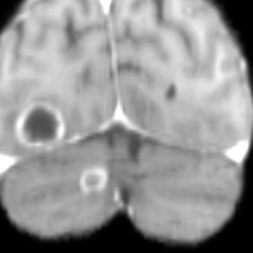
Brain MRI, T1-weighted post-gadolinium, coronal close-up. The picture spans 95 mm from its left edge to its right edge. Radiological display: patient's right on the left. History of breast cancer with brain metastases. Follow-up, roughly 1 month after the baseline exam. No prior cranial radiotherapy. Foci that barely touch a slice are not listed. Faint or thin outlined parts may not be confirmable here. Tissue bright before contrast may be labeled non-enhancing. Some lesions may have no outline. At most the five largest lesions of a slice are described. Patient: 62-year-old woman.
{"lesion 1": "ring-enhancing metastasis in the right temporo-occipital region, 20 × 19 mm, rim-enhancing", "lesion 2": "enhancing lesion in the right cerebellar hemisphere, 15 × 12 mm, non-enhancing center"}